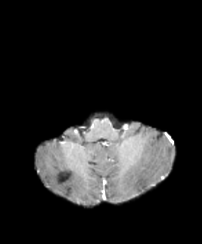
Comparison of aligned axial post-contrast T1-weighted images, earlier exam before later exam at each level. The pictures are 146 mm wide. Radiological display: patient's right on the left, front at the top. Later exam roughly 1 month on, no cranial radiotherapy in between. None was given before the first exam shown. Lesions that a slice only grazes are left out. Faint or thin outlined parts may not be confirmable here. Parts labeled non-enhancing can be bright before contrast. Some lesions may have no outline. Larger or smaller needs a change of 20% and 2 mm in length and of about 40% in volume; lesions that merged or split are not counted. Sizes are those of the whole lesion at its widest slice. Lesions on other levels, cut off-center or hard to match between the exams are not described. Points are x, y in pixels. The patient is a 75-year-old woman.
Level 1, earlier: no lesion outlined.
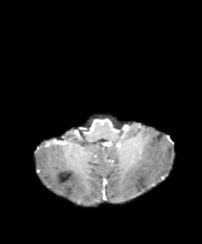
Level 1, later: the lesion over the brainstem is new, measuring 24 mm.
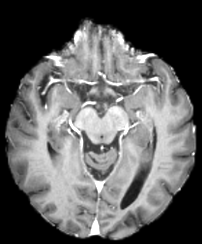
Level 2, earlier: no lesion outlined.
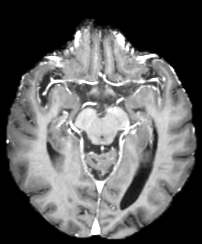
Level 2, later: the lesion in the left temporo-insular region is new, measuring 47 mm, parts at (160, 60) and (159, 104) and (164, 78); the lesion in the cerebellum near the midline is new, measuring 3 mm, (103, 173); the lesion near the midline was not there before and measures 2 mm, (90, 156).
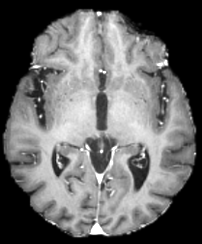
Level 3, earlier: no lesion outlined.
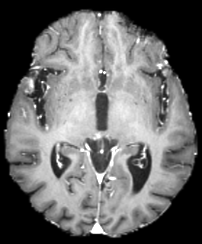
Level 3, later: the lesion in the left temporo-insular region has newly appeared (47 mm); the lesion in the left temporal lobe was not there before and measures 12 mm.
Among the lesions described: five new.